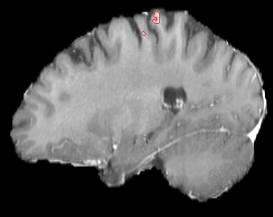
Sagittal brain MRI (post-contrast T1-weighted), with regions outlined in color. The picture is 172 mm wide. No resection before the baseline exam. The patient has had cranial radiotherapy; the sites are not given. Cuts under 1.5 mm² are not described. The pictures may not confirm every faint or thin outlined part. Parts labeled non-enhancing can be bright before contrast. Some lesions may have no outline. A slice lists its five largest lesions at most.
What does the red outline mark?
In the left frontoparietal region there is a lesion, 2 mm. Its enhancement is faint at this level. An enhancing nodule in the left frontoparietal region measures 7 × 5 mm.